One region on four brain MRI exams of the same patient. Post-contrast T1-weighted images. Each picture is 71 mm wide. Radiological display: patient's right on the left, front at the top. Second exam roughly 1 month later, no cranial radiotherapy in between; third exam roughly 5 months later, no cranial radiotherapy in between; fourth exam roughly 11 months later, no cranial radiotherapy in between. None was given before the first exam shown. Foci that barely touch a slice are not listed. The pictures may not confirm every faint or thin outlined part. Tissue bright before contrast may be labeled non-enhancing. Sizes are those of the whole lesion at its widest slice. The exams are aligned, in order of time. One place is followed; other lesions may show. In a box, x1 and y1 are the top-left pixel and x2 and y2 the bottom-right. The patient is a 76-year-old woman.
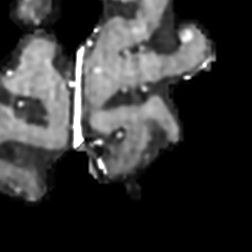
First exam: 3 mm, 0.007 mL, box x1=92 y1=67 x2=101 y2=74.
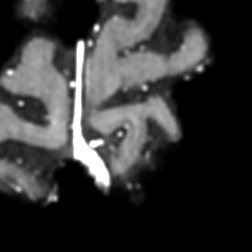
Second exam: no lesion outlined at this place.
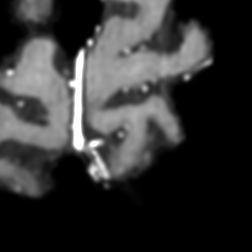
Third exam: no lesion outlined at this place.
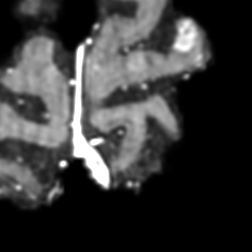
Fourth exam: no lesion outlined at this place.
{"lesion": "lesion in the paramedian frontal region", "second exam": "is not outlined any more (3 mm before)", "third exam": "still has no outline", "fourth exam": "still has no outline"}